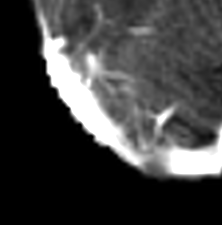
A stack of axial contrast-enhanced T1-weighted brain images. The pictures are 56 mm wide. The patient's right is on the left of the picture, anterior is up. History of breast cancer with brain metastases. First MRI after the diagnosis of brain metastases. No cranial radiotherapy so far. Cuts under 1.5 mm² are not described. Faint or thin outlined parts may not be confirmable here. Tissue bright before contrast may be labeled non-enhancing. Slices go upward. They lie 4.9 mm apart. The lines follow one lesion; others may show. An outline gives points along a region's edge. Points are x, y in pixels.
Slice 1: the lesion has no outline here.
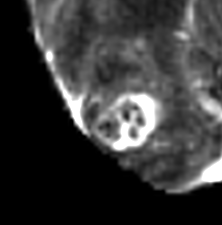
Slice 2: 20 × 16 mm, with a non-enhancing core, outline (126, 90) (147, 90) (163, 102) (163, 118) (141, 149) (112, 149) (93, 136) (95, 99) (108, 101).
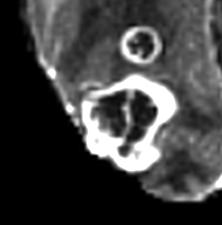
Slice 3: 26 × 25 mm, with a non-enhancing core, outline (127, 74) (161, 82) (176, 99) (176, 115) (157, 132) (162, 156) (147, 171) (133, 173) (92, 154) (82, 125) (82, 100) (89, 92).
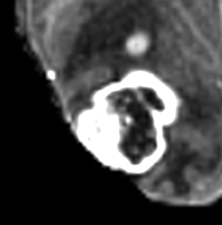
Slice 4: 29 × 26 mm, with a non-enhancing core, outline (136, 68) (169, 82) (182, 105) (165, 130) (164, 155) (130, 174) (102, 165) (74, 134) (74, 119) (93, 91).
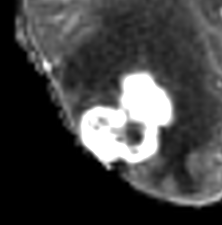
Slice 5: 26 × 22 mm, outline (130, 71) (148, 71) (171, 92) (174, 118) (157, 138) (153, 157) (137, 165) (108, 165) (80, 143) (79, 117) (89, 107) (112, 107) (118, 83).
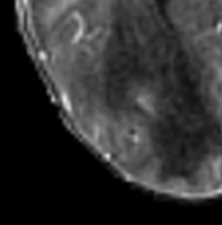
Slice 6: 17 × 6 mm in two parts, parts at outline (95, 125) (101, 127) (97, 136) (92, 133) and outline (139, 93) (147, 93) (154, 100) (153, 115) (147, 115) (137, 105) (136, 98).
Findings: There is an enhancing lesion in the right cerebral hemisphere. It measures 29 × 26 mm in the axial plane and 23 mm in total height, with a volume of 7.4 mL. About 25% of the lesion does not enhance.